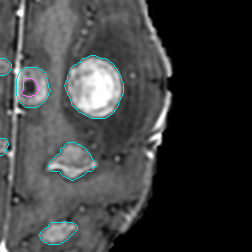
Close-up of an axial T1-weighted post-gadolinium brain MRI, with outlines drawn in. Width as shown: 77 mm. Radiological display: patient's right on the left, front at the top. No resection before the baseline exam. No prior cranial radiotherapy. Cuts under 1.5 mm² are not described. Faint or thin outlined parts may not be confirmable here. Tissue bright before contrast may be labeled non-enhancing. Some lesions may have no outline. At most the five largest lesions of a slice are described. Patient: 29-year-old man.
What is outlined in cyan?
An enhancing lesion in the right frontal lobe measures 5 × 4 mm in the part shown. An enhancing metastasis, 12 × 11 mm, lies in the left frontal lobe. Its center does not enhance. There is an enhancing metastasis in the left frontoparietal region, measuring 12 × 7 mm. A metastasis, 14 × 11 mm, lies in the left frontal lobe. There is a metastasis in the left frontal lobe, measuring 20 × 17 mm.
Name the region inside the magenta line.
The non-enhancing core, 6 × 5 mm.